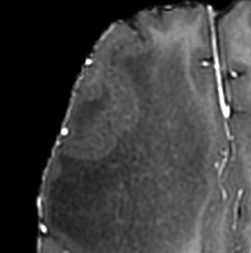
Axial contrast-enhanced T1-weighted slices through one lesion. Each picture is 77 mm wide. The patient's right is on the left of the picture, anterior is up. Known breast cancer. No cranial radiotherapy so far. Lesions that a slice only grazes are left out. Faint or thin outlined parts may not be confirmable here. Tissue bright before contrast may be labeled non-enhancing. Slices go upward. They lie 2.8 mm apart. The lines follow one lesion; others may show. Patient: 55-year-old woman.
Slice 1: the lesion has no outline here.
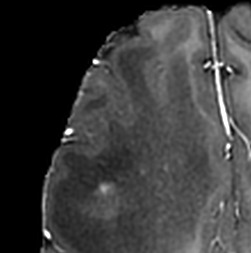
Slice 2: 2 mm.
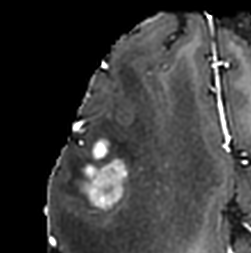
Slice 3: 22 × 16 mm.
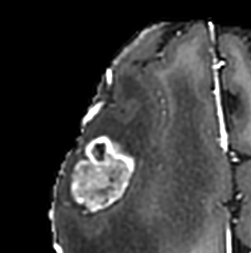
Slice 4: 24 × 19 mm.
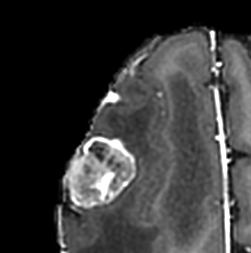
Slice 5: 25 × 19 mm.
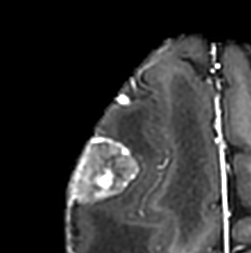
Slice 6: 24 × 19 mm.
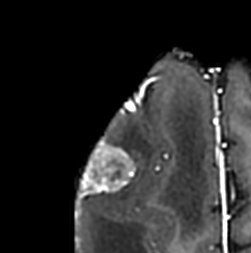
Slice 7: 20 × 16 mm.
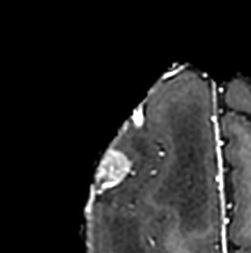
Slice 8: 13 × 11 mm.
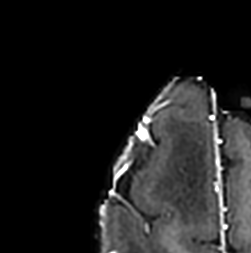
Slice 9: the lesion has no outline here.
{"lesion": "enhancing mass in the right frontal lobe", "size": "25 × 19 mm axial, 20 mm high, 4.2 mL"}